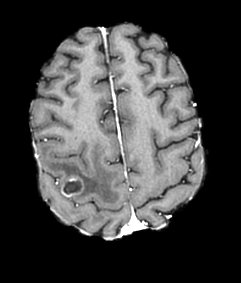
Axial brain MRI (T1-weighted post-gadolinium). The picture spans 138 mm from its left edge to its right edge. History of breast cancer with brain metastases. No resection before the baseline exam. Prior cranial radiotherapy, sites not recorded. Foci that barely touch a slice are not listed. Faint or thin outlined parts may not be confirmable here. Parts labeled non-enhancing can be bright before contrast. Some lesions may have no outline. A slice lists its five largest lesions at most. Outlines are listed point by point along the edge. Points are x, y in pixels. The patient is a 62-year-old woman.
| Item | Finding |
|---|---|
| Lesion 1 | faint lesion in the right frontoparietal region, 15 × 14 mm; outline (69, 176) (82, 177) (84, 180) (85, 192) (79, 198) (66, 198) (60, 192) (60, 185) |